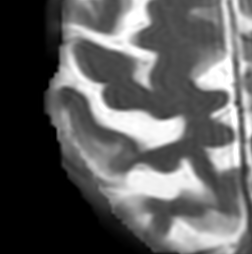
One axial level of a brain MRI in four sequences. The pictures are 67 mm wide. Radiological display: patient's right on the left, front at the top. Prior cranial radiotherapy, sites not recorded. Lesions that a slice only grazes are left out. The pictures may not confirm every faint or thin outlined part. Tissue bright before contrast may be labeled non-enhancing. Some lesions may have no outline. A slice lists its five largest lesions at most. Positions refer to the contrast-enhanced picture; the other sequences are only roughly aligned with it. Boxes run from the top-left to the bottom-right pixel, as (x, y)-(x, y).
T2-weighted image.
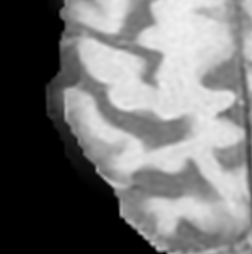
Unenhanced T1-weighted image.
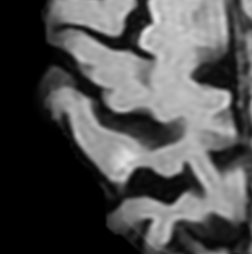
T2 FLAIR image.
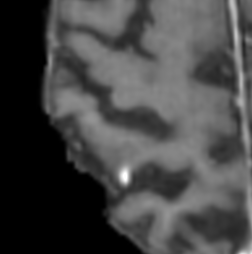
Contrast-enhanced T1-weighted image.
{"lesion 1": "enhancing metastasis in the right parietal lobe, 7 × 4 mm, edema 8 × 6 mm beside it; box (117, 162)-(133, 187)"}